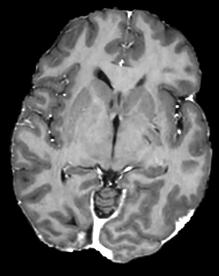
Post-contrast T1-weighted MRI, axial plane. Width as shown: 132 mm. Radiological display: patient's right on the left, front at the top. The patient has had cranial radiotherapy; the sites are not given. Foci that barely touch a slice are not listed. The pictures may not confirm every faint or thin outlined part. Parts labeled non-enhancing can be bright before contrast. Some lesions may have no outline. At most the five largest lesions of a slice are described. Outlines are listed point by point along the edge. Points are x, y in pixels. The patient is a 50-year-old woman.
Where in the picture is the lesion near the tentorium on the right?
Outline (80, 231) (86, 232) (85, 242) (78, 246) (78, 232).
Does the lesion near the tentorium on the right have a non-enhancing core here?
No non-enhancing core is outlined in it.
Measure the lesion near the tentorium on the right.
About 10 × 6 mm.